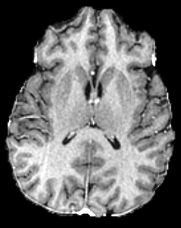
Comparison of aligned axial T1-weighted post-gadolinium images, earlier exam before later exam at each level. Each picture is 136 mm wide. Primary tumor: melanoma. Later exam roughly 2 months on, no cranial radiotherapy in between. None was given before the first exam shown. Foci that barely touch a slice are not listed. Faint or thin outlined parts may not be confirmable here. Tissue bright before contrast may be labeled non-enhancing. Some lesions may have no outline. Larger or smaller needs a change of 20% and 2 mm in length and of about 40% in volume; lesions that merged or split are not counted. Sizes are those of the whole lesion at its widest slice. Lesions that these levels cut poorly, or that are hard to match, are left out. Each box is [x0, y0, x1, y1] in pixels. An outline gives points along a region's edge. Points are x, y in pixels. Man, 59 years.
Level 1, earlier: lesion in the right parieto-occipital region, 4 mm, faint, box [70, 205, 75, 209].
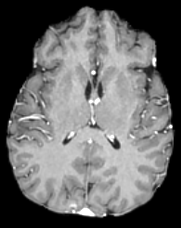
Level 1, later: the lesion in the right parieto-occipital region is larger: 7 mm, previously 4 mm (volume 0.02 to 0.16 mL), outline 71,202 74,202 77,204 77,208 73,207 69,208 69,204.
{"outlined metastases": "1 earlier, 1 later", "their volume": "0.02 to 0.16 mL", "changes": "one larger"}